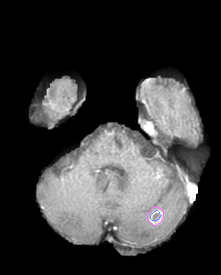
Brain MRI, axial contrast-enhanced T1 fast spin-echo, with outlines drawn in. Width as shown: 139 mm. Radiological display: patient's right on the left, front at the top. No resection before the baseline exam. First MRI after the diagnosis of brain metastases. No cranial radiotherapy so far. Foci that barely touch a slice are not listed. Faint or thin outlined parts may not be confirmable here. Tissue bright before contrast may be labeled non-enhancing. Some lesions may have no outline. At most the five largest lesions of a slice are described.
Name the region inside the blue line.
The non-enhancing core, 7 × 5 mm.
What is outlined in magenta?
An enhancing lesion, 11 × 10 mm, lies in the left cerebellar hemisphere. A rim of enhancement surrounds a non-enhancing core.